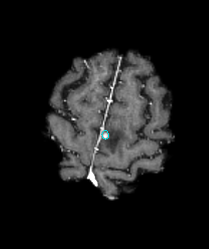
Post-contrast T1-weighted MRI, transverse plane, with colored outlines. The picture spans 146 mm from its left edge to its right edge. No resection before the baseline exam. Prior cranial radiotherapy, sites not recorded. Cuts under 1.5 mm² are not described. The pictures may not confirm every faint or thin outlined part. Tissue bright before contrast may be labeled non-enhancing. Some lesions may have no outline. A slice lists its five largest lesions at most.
Cyan: tumor.
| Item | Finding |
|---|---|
| Lesion 1 | metastasis in the paramedian frontal region, 6 × 4 mm |